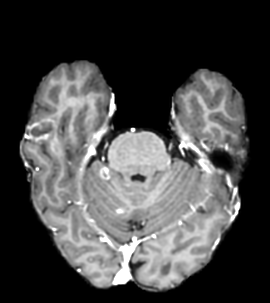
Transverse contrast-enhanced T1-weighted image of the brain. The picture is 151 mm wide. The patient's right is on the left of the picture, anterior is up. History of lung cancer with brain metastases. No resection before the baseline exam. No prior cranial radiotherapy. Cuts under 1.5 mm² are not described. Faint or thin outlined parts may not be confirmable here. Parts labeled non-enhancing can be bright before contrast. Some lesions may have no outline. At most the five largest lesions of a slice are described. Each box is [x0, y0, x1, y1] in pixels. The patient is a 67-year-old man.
- There is an enhancing lesion in the right temporal lobe, measuring 18 × 13 mm. It enhances as a rim around a non-enhancing center. Position: box [27, 118, 55, 143].
- An enhancing nodule, 8 × 7 mm, lies near the tentorium on the right. It has a part labeled non-enhancing. Position: box [99, 167, 110, 181].
- There is an enhancing metastasis in the right medial cerebellum, measuring 5 × 4 mm. Location in the picture: box [115, 208, 124, 215].
- In the left occipital lobe there is a lesion, 9 × 6 mm. In the picture: box [159, 262, 172, 276].